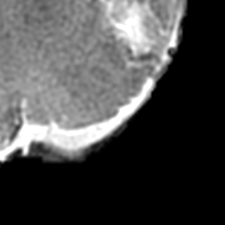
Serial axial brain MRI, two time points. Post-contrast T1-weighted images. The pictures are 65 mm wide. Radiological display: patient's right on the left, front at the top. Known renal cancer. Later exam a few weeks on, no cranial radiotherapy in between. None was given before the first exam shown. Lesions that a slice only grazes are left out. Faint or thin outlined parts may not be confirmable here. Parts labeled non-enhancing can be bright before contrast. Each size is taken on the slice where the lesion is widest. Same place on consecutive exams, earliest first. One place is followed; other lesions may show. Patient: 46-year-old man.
First exam: surgical cavity.
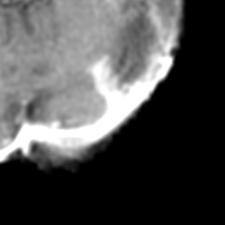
Second exam: 16 × 8 mm, 0.44 mL.
Findings: Target: enhancement along the surgical cavity in the left cerebellar hemisphere. On the second exam, it was not there before and measures 16 mm.
Impression: New lesion in the left cerebellar hemisphere.